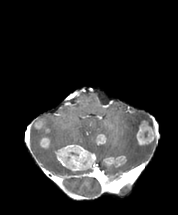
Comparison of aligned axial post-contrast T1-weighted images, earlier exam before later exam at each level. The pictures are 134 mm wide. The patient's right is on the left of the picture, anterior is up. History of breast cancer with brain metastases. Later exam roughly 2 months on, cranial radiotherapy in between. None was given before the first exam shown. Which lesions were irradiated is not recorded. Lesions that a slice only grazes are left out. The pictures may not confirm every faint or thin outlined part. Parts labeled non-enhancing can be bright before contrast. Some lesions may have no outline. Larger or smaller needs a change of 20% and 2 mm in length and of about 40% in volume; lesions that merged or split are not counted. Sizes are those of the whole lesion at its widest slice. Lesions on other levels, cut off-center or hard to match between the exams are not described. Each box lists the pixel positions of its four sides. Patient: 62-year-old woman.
Level 1, earlier: lesion in the right cerebellar hemisphere, 37 mm, parts at box left=55, top=144, right=97, bottom=173 and box left=40, top=137, right=51, bottom=150; lesion near the tentorium on the left, 24 mm, parts at box left=103, top=155, right=127, bottom=168 and box left=119, top=172, right=123, bottom=174; lesion in the right posterior fossa, 16 mm, box left=34, top=120, right=50, bottom=133.
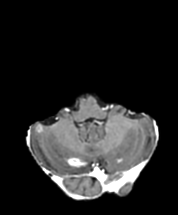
Level 1, later: the lesion in the right cerebellar hemisphere has a volume of 0.73 mL, previously 9.5 mL, box left=67, top=157, right=88, bottom=168; the lesion near the tentorium on the left has a volume of 0.03 mL, previously 4.8 mL, box left=117, top=159, right=124, bottom=164; the lesion in the right posterior fossa has shrunk from 16 to 7 mm (volume 0.72 to 0.05 mL), box left=36, top=124, right=43, bottom=133.
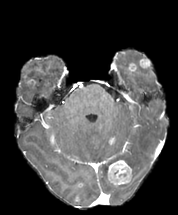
Level 2, earlier: lesion in the left temporal lobe, 18 mm, parts at box left=128, top=62, right=138, bottom=72 and box left=138, top=58, right=151, bottom=69; lesion in the left cerebellar hemisphere, 8 mm, box left=109, top=137, right=115, bottom=145; lesion near the tentorium on the right, 4 mm, box left=78, top=183, right=84, bottom=188.
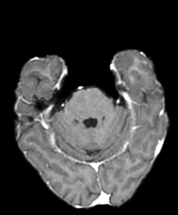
Level 2, later: the lesion in the left temporal lobe has no outline now; it measured 18 mm; the lesion in the left cerebellar hemisphere is no longer outlined (previously 8 mm); the lesion near the tentorium on the right has no outline now; it measured 4 mm.
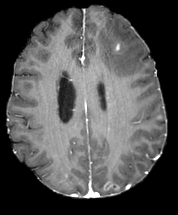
Level 3, earlier: lesion in the left parieto-occipital region, 13 mm, box left=104, top=181, right=121, bottom=191; lesion in the left frontoparietal region, 5 mm, faint, box left=108, top=127, right=111, bottom=131; lesion in the right parietal lobe, 3 mm, box left=66, top=174, right=68, bottom=177.
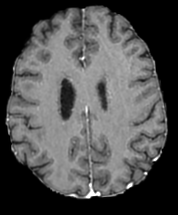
Level 3, later: the lesion in the left parieto-occipital region is not outlined any more (13 mm before); the lesion in the left frontoparietal region has no outline now; it measured 5 mm; the lesion in the right parietal lobe has no outline now; it measured 3 mm.
{"changes": "one smaller, six no longer outlined"}